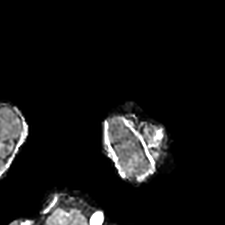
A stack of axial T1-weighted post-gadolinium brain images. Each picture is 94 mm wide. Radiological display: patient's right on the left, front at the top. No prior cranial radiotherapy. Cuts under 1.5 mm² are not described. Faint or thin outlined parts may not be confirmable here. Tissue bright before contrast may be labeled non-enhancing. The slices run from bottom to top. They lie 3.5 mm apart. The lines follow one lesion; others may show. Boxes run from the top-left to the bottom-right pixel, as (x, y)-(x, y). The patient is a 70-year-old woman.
Slice 1: the lesion has no outline here.
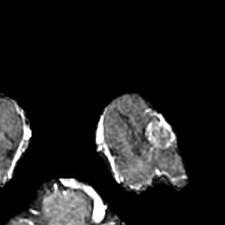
Slice 2: 15 × 11 mm, with a non-enhancing core, box (144, 120)-(177, 150).
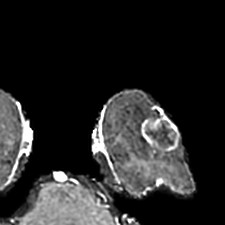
Slice 3: 18 × 14 mm, with a non-enhancing core, box (142, 117)-(180, 152).
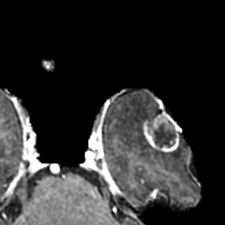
Slice 4: 19 × 15 mm, with a non-enhancing core, box (142, 115)-(180, 152).
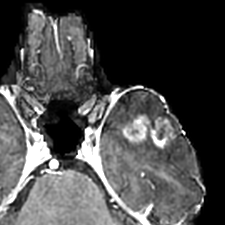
Slice 5: 23 × 14 mm, box (122, 115)-(176, 149).
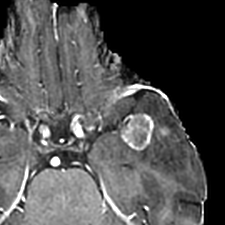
Slice 6: 20 × 16 mm in two parts, with a non-enhancing core, parts at box (120, 114)-(155, 152) and box (162, 130)-(167, 135).
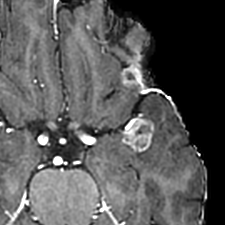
Slice 7: 16 × 13 mm, with a non-enhancing core, box (122, 117)-(155, 152).
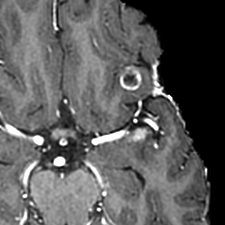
Slice 8: 8 × 6 mm, box (130, 128)-(147, 141).
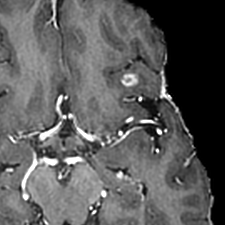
Slice 9: the lesion has no outline here.
{"lesion": "metastasis in the left temporal lobe", "size": "23 × 14 mm axial, 26 mm high, 3.8 mL", "non-enhancing core": "25%"}